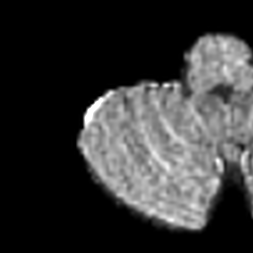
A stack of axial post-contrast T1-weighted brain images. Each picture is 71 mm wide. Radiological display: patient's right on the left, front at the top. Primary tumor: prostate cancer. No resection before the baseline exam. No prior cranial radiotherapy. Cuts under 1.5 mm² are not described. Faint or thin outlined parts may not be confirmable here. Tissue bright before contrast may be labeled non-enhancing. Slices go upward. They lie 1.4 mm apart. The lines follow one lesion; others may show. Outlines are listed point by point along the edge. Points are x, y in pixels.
Slice 1: the lesion has no outline here.
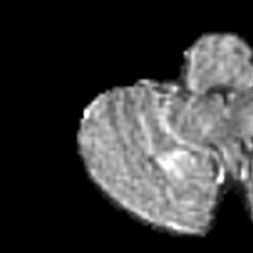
Slice 2: 11 × 9 mm, outline 177,147 189,153 194,160 194,168 186,172 183,179 170,179 157,166 156,156 163,151 174,151.
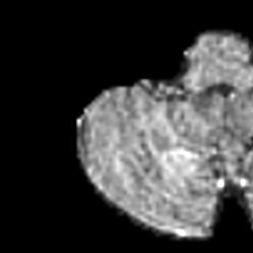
Slice 3: 12 × 10 mm, outline 180,146 199,155 199,168 191,179 170,179 159,166 160,153.
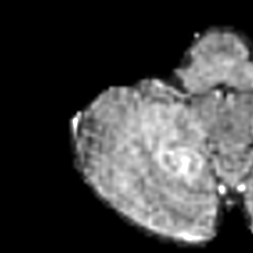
Slice 4: 15 × 11 mm, outline 161,146 192,146 207,165 193,184 183,184 157,166 156,153.
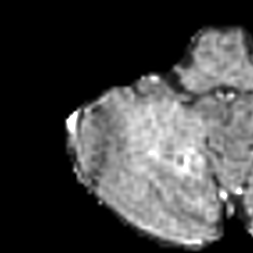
Slice 5: 10 × 10 mm, outline 184,146 192,146 207,162 200,179 177,179 174,176 174,167 184,163 184,157 178,154.
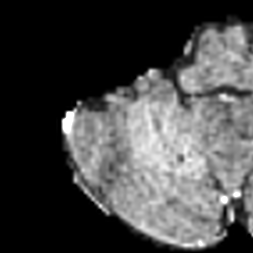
Slice 6: 9 × 9 mm, outline 184,152 188,152 192,159 206,160 207,169 202,173 200,179 195,179 192,172 187,177 176,175 176,168 181,164.
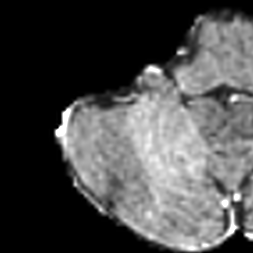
Slice 7: 7 × 5 mm, faint, outline 185,154 190,154 194,159 205,159 207,164 204,167 196,167 192,175 188,163 184,161.
Findings: The images show an enhancing metastasis in the right cerebellar hemisphere. Overall size: 15 × 11 mm axially, 8 mm craniocaudally; volume 0.47 mL.